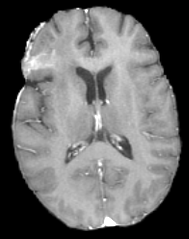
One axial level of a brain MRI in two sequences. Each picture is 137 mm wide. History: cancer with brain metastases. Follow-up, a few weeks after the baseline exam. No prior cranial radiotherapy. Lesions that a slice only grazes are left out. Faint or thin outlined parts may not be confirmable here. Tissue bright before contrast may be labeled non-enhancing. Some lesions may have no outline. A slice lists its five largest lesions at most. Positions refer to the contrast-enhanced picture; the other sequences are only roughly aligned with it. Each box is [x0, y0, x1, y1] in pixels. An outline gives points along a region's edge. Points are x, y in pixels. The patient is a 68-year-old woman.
Post-contrast T1-weighted image.
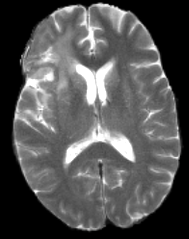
T2-weighted image.
There is a surgical cavity in the right frontal lobe, 26 × 15 mm on this slice. T2/FLAIR-bright signal of 53 × 29 mm, edema or treatment change, borders it. Position: box [25, 47, 59, 69]. There is enhancement along the surgical cavity in the right frontal lobe, measuring 27 × 13 mm in two parts. It lies within the bright signal around the cavity. Position: parts at outline 52,64 56,66 55,69 46,68 45,69 39,69 38,71 34,71 33,69 28,74 27,72 27,69 30,69 34,67 40,67 42,65 51,65 and box [52, 49, 56, 55]. There is enhancement along the surgical cavity in the right frontal lobe, measuring 2 mm. Its enhancement is faint at this level. Location in the picture: box [32, 56, 34, 58].